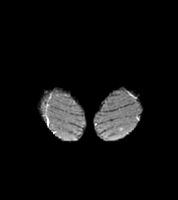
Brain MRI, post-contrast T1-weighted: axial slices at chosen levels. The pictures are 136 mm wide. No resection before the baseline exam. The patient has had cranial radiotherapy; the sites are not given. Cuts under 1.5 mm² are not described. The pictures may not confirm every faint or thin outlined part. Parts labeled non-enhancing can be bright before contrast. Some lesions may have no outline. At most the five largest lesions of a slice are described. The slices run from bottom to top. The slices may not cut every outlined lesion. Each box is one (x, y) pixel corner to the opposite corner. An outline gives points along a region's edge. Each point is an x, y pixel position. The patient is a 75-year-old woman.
Slice 1: Enhancing nodule in the left cerebellar hemisphere, 4 mm.
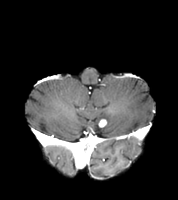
Slice 2: Enhancing nodule in the left cerebellar hemisphere, 9 × 8 mm.
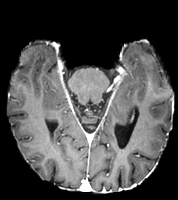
Slice 3: No lesion marked on this slice.
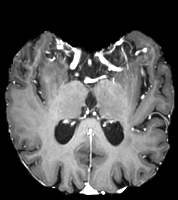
Slice 4: No metastasis is outlined at this level.
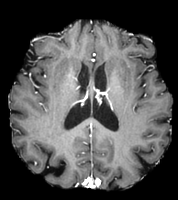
Slice 5: No metastasis is outlined at this level.
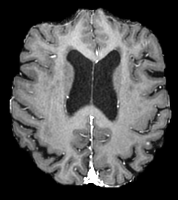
Slice 6: Enhancing lesion in the left parietal lobe, 4 mm.
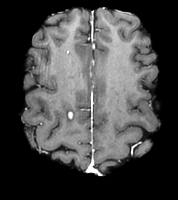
Slice 7: Enhancing metastasis in the right frontal lobe, 7 × 5 mm.
- Four metastases are outlined on this exam, with a total volume of 0.49 mL.
- The largest by volume, 9 × 8 mm, is in the left cerebellar hemisphere.
- Supratentorial: two; infratentorial: two.